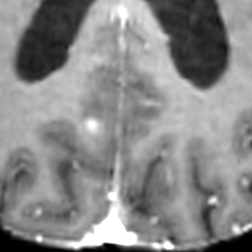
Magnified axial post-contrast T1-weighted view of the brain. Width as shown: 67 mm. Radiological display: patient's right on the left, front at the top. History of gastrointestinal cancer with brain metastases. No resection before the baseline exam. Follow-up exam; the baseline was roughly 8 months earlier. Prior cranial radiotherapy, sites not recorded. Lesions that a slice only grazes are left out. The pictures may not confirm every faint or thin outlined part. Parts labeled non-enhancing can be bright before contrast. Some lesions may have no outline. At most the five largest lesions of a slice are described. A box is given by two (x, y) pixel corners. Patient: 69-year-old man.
An enhancing metastasis in the right parietal lobe measures 6 × 5 mm. Position: box (84, 116)-(103, 137).